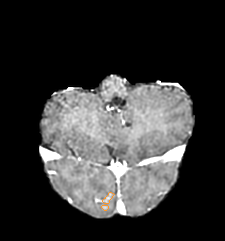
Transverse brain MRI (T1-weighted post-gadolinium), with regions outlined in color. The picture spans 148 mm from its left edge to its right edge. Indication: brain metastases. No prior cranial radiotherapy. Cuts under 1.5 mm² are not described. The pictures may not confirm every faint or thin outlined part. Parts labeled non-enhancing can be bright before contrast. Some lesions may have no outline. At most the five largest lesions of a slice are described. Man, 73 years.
Orange: tumor.
- There is an enhancing metastasis in the right occipital region, measuring 12 × 6 mm in two parts.